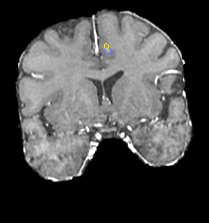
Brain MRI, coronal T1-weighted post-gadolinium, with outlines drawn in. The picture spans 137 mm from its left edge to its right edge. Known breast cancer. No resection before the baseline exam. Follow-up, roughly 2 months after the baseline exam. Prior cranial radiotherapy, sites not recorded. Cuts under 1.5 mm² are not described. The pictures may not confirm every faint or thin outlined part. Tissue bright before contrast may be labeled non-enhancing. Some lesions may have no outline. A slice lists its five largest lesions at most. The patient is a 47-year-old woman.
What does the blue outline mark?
There is a faint lesion in the paramedian frontal region, measuring 6 × 4 mm.
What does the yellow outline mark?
The non-enhancing core, 3 mm.